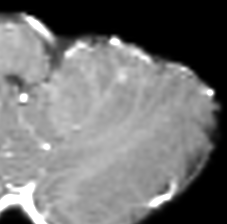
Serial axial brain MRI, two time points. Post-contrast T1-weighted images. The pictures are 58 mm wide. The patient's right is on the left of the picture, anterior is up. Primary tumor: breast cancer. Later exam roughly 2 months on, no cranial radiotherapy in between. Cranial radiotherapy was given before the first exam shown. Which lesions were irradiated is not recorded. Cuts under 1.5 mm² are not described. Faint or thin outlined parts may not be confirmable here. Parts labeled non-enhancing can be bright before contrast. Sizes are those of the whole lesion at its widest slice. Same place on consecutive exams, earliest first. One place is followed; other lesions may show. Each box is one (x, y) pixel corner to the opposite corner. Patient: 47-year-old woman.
First exam: 5 mm, 0.02 mL, faint, box (116, 67) to (127, 84).
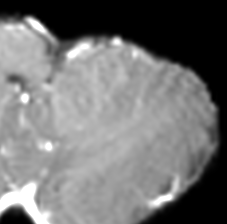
Second exam: 4 mm, 0.02 mL, faint, box (119, 67) to (130, 81).
A metastasis in the left cerebellar hemisphere is followed. On the second exam, it measures 4 mm, previously 5 mm (volume 0.02 to 0.02 mL).